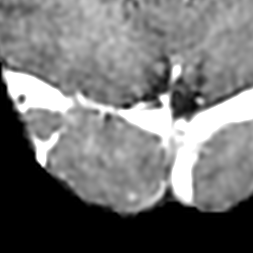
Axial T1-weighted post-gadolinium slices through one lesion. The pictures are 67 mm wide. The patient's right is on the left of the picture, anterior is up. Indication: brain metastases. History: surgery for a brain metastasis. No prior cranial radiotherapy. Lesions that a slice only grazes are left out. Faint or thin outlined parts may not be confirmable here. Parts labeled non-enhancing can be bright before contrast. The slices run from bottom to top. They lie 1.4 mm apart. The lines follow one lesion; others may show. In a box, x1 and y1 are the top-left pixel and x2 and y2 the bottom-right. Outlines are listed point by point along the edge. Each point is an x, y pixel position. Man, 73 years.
Slice 1: the lesion has no outline here.
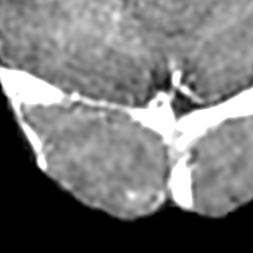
Slice 2: 4 mm, faint, box x1=136 y1=194 x2=149 y2=202.
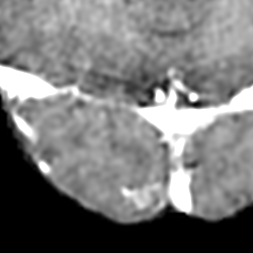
Slice 3: 10 × 6 mm, outline 155,183 161,183 162,188 152,194 154,203 142,210 136,209 132,202 133,190.
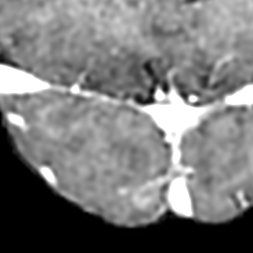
Slice 4: 12 × 7 mm, outline 158,175 170,180 160,188 157,203 136,210 130,201 134,188.
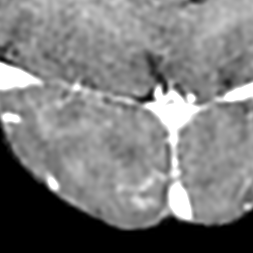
Slice 5: 12 × 7 mm, outline 151,167 155,167 165,179 159,179 155,185 140,195 142,198 153,196 154,203 144,210 138,210 130,201 137,185 148,174.
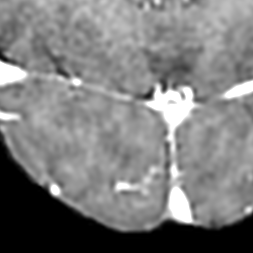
Slice 6: 13 × 5 mm in two parts, parts at outline 135,202 145,205 144,207 137,207 134,204 and outline 150,165 163,167 165,171 159,173 152,180 152,187 149,195 144,196 136,188 136,184 143,179.
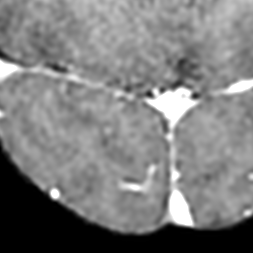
Slice 7: 8 × 3 mm, outline 153,163 157,166 157,172 152,177 152,187 151,189 148,192 144,193 141,190 141,184 148,177 149,175 149,166 150,164.
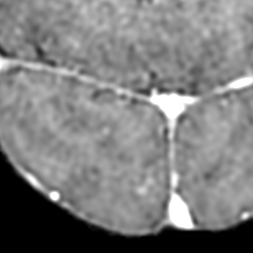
Slice 8: the lesion has no outline here.
{"lesion": "metastasis in the right occipital region", "size": "13 × 5 mm axial, 9 mm high, 0.24 mL"}